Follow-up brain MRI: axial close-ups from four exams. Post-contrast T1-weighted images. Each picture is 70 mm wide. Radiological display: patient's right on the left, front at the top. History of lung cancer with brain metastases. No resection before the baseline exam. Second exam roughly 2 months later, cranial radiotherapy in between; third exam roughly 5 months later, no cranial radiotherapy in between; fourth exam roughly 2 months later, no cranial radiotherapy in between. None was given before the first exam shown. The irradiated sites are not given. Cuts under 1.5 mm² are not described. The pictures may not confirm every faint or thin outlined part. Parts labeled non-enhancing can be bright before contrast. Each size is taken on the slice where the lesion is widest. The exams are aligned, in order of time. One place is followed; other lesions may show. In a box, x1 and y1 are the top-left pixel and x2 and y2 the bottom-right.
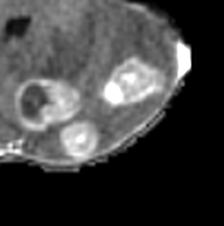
First exam: 21 × 15 mm, 2.6 mL, box x1=102 y1=57 x2=165 y2=107.
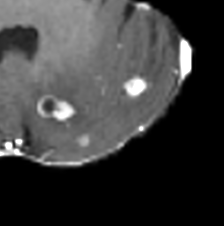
Second exam: 11 × 6 mm, 0.23 mL, box x1=124 y1=75 x2=149 y2=97.
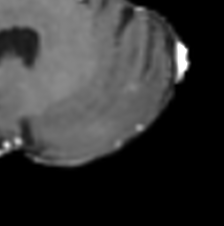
Third exam: 7 × 7 mm, 0.04 mL in two parts, faint, box x1=126 y1=81 x2=136 y2=92.
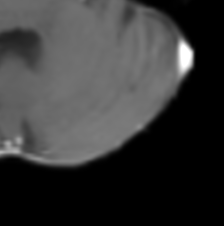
Fourth exam: no lesion outlined at this place.
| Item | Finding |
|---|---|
| Lesion | lesion in the left posterior fossa |
| Second exam | decreased from 21 to 11 mm |
| Third exam | has a volume of 0.04 mL, previously 0.23 mL |
| Fourth exam | has no outline now; it measured 7 mm |